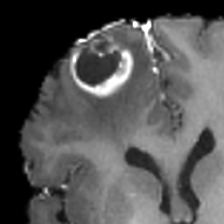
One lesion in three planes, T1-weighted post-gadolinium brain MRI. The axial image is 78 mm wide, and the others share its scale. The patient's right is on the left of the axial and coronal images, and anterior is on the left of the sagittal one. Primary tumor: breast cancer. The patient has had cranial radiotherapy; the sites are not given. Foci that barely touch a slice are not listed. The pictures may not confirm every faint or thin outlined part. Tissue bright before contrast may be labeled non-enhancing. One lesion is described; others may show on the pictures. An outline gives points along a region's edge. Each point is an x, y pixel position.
Axial: 24 × 21 mm, outline (104, 34) (135, 55) (135, 72) (112, 97) (83, 92) (68, 74) (74, 49).
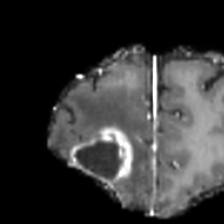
Coronal: 23 × 21 mm, outline (103, 127) (120, 127) (134, 147) (134, 168) (114, 184) (103, 184) (68, 162) (74, 145) (98, 135).
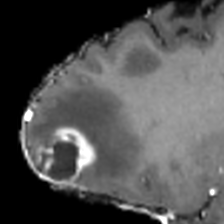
Sagittal: 22 × 20 mm, outline (57, 127) (78, 127) (96, 151) (95, 162) (72, 184) (49, 180) (35, 162) (35, 151) (47, 144).
The images show a ring-enhancing metastasis in the right frontal lobe. Overall size: 24 × 21 mm axially, 20 mm craniocaudally; volume 4.0 mL. About 37% of the lesion does not enhance.